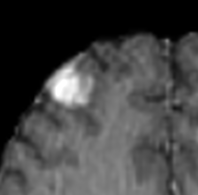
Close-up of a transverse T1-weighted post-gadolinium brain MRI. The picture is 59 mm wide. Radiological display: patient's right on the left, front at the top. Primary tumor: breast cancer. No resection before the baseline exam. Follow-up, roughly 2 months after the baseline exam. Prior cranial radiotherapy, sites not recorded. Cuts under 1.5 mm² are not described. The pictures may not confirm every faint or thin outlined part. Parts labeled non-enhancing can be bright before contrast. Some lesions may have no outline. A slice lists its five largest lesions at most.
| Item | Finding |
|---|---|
| Lesion 1 | metastatic lesion in the right frontal lobe, 14 × 14 mm |